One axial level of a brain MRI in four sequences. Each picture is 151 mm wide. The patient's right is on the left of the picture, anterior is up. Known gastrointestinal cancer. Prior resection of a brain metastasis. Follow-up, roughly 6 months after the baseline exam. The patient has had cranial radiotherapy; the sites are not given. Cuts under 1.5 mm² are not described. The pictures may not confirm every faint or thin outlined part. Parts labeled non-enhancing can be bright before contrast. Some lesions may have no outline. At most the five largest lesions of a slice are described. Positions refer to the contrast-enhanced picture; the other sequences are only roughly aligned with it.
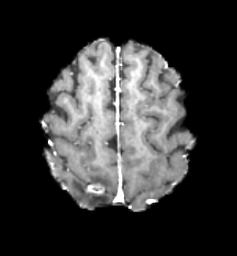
T1-weighted post-gadolinium image.
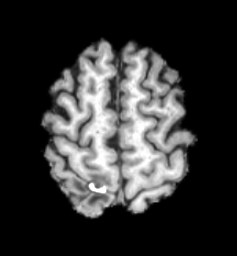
Unenhanced T1-weighted image.
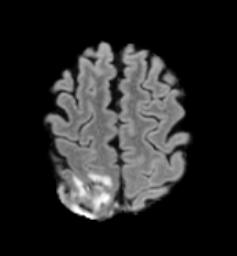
T2 FLAIR image.
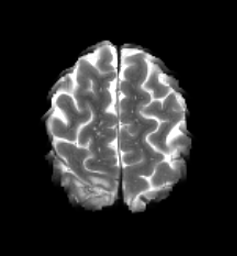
T2-weighted image.
- There is a surgical cavity in the right frontoparietal region, 13 × 7 mm on this slice. T2/FLAIR-bright signal of 30 × 25 mm, edema or treatment change, borders it.
- Enhancing tissue at the cavity margin over the right frontoparietal region measures 12 mm from end to end in two parts. The bright signal around the cavity reaches it.